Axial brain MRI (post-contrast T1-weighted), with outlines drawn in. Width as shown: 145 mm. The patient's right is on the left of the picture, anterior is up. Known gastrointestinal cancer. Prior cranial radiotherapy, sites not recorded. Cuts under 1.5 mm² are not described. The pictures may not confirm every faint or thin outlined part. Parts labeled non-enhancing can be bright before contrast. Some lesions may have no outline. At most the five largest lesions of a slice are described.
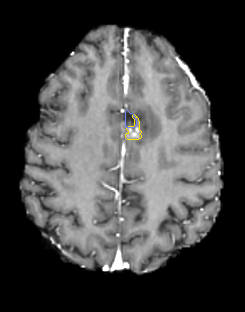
Yellow: tumor; blue: surgical cavity.
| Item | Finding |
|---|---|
| Cavity | in the paramedian frontal region, 11 × 7 mm |
| Lesion 1 | enhancement along the surgical cavity in the left cerebral hemisphere, 15 × 9 mm |